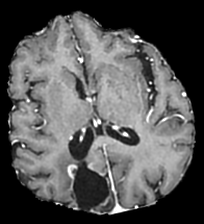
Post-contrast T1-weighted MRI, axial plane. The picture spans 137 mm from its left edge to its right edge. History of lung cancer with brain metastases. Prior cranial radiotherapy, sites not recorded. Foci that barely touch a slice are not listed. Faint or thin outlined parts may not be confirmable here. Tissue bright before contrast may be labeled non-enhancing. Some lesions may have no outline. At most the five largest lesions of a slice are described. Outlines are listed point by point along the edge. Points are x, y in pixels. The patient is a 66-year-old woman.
Findings: Postoperative cavity in the right parieto-occipital region, 37 × 28 mm. Position: outline 75,160 86,160 90,169 105,173 110,184 110,197 92,212 76,210 70,195 70,181 75,178 72,169 78,167. There is enhancement along the surgical cavity in the right parietal lobe, measuring 19 × 11 mm in two parts. Position: parts at outline 73,163 78,166 78,169 72,170 72,172 74,174 75,179 70,179 67,175 67,166 and outline 90,163 93,164 92,170 87,168.
Impression: Enhancement along the surgical cavity in the right parietal lobe.